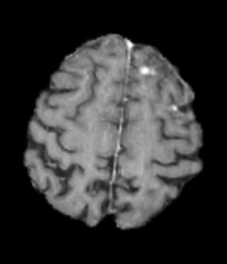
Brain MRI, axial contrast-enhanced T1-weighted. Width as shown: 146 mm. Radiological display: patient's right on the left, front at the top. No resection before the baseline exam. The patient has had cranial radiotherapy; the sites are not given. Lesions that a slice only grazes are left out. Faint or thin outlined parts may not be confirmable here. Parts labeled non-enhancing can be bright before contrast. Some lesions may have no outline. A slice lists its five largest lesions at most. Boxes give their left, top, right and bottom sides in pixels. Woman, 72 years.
Two lesions are outlined on this slice. An enhancing metastasis, 12 × 7 mm, lies in the left frontal lobe. In the picture: box left=139, top=65, right=157, bottom=76. An enhancing nodule, 6 × 4 mm, lies in the left frontal lobe. Position: box left=169, top=104, right=178, bottom=111.